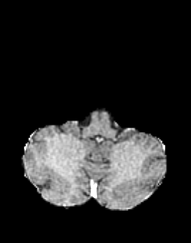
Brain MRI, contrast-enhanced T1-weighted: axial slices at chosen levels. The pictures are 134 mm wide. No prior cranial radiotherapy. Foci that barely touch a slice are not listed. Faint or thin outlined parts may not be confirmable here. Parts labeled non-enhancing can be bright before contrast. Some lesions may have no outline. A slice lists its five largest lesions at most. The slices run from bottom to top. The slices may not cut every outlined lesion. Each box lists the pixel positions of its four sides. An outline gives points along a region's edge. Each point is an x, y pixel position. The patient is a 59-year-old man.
Slice 1: No metastasis recorded here.
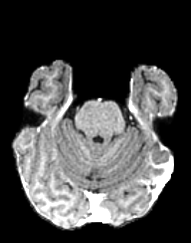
Slice 2: No metastasis recorded here.
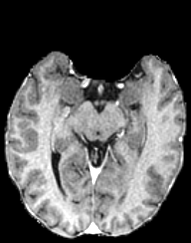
Slice 3: No lesion marked on this slice.
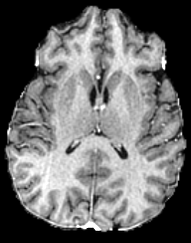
Slice 4: Poorly enhancing lesion in the right parieto-occipital region, 4 mm, box left=74, top=219, right=79, bottom=223.
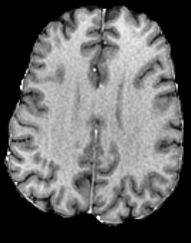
Slice 5: No lesion marked on this slice.
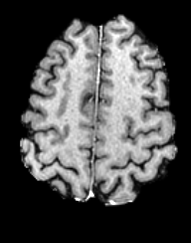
Slice 6: No lesion marked on this slice.
Findings: One metastasis of 4 mm (0.02 mL) lies in the right parieto-occipital region.